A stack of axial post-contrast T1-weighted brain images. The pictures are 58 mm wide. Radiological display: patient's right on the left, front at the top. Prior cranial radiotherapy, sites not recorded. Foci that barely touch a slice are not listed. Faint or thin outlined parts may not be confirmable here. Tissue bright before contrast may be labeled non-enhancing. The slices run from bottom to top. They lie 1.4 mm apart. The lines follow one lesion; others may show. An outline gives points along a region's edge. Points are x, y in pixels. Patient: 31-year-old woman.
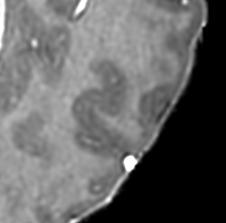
Slice 1: the lesion has no outline here.
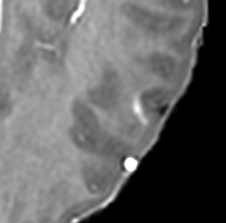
Slice 2: 6 × 3 mm, outline (135, 101) (138, 101) (140, 103) (140, 105) (142, 107) (145, 115) (147, 117) (147, 122) (146, 123) (143, 123) (134, 114) (134, 102).
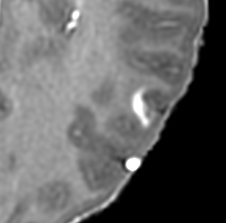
Slice 3: 11 × 6 mm, outline (140, 87) (147, 88) (145, 98) (156, 113) (149, 128) (140, 126) (131, 108) (131, 96).
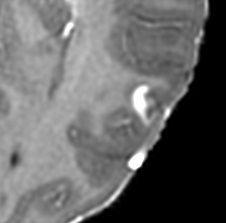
Slice 4: 11 × 8 mm, outline (141, 84) (150, 85) (149, 97) (161, 102) (158, 117) (148, 127) (139, 121) (131, 105) (131, 96).
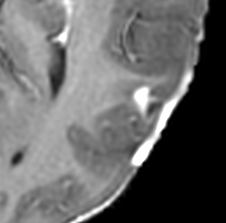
Slice 5: 10 × 8 mm, with a non-enhancing core, outline (148, 84) (153, 95) (160, 95) (164, 99) (164, 106) (152, 123) (140, 115) (134, 103) (134, 91).
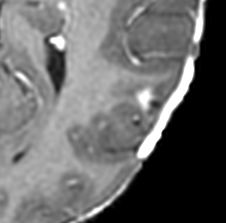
Slice 6: 9 × 8 mm, with a non-enhancing core, outline (146, 85) (169, 97) (149, 124) (134, 97).
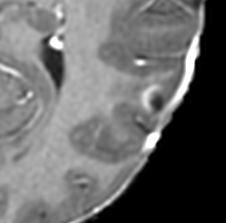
Slice 7: 9 × 8 mm, with a non-enhancing core, outline (153, 84) (170, 98) (161, 116) (154, 120) (139, 105) (140, 90).
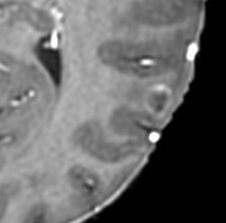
Slice 8: 9 × 8 mm, with a non-enhancing core, outline (155, 84) (165, 84) (173, 91) (172, 106) (163, 118) (153, 117) (145, 111) (145, 105) (153, 98) (151, 87).
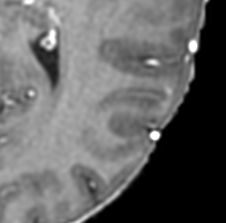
Slice 9: 9 × 5 mm, faint, outline (163, 83) (171, 86) (173, 102) (165, 115) (156, 117) (149, 108) (166, 99) (166, 95) (161, 91).
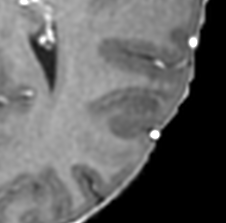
Slice 10: the lesion has no outline here.
The images show an enhancing nodule in the left temporal lobe. It measures 11 × 8 mm in the axial plane and 12 mm in total height, with a volume of 0.44 mL. The non-enhancing core makes up 22% of its volume.